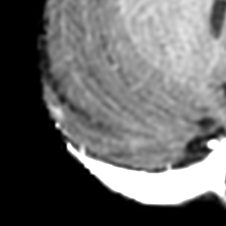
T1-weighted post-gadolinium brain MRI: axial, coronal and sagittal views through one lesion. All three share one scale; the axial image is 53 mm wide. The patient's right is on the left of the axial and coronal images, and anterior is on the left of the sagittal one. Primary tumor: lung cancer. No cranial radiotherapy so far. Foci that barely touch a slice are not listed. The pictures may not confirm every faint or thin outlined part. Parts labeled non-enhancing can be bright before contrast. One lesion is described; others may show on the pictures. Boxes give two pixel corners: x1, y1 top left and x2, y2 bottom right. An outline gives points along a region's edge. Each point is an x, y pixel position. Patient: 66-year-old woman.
Axial: 6 × 3 mm, outline 48,103 55,103 61,107 65,116 64,123 61,124 57,119 50,117 47,109.
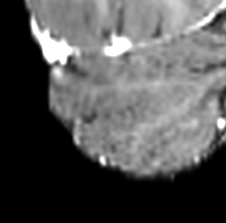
Coronal: 4 mm, box x1=49 y1=67 x2=65 y2=82.
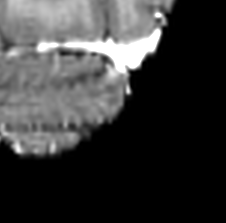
Sagittal: 5 mm, box x1=107 y1=65 x2=122 y2=82.
Findings: The images show an enhancing lesion in the right cerebellar hemisphere. Overall size: 6 × 3 mm axially, 4 mm craniocaudally; volume 0.03 mL.